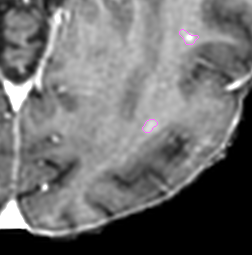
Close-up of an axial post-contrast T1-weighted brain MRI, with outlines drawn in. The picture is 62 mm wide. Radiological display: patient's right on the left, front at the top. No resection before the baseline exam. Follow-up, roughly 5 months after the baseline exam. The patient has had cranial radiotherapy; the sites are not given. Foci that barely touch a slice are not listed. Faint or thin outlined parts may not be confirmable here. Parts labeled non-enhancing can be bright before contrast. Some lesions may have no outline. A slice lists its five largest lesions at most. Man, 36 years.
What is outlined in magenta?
An enhancing metastasis, 4 mm, lies in the left temporo-occipital region. An enhancing metastasis, 5 mm, lies in the left temporal lobe.